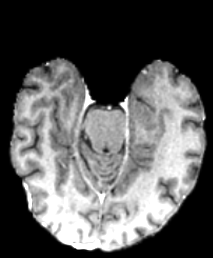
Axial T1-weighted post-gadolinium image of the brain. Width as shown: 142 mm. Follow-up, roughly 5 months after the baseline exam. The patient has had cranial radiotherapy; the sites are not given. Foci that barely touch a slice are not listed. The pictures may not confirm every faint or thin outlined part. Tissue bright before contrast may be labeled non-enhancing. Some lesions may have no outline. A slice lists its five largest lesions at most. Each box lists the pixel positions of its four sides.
- Two lesions are outlined on this slice.
- In the right medial cerebellum there is a metastasis, 3 mm. Position: box left=88, top=161, right=93, bottom=163.
- An enhancing metastasis, 7 × 4 mm, lies in the cerebellum near the midline. In the picture: box left=98, top=177, right=102, bottom=187.